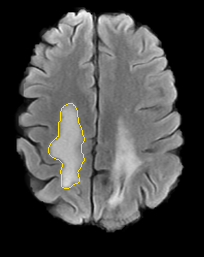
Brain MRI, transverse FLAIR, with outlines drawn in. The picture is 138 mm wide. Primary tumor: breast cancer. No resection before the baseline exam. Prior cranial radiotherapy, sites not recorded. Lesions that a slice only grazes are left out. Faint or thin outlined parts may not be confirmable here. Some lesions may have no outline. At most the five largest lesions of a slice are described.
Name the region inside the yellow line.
Edema, covering 8.0 cm² of this slice.